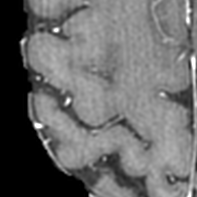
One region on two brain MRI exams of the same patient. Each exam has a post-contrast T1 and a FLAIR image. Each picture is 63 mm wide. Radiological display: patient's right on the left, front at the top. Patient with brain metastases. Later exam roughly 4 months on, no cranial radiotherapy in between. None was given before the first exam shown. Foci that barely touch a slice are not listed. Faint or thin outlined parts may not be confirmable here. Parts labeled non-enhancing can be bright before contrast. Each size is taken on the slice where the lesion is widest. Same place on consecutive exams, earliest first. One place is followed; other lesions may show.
First exam: no lesion outlined at this place.
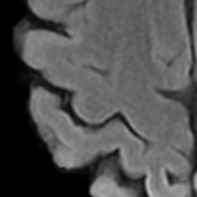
First exam, FLAIR image.
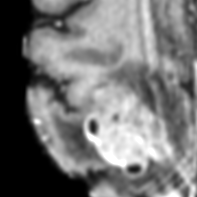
Second exam: 34 × 24 mm, 11 mL.
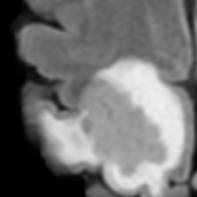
Second exam, FLAIR: edema 48 × 43 mm at this level, 30 mL in all.
{"lesion": "metastasis in the right frontoparietal region", "second exam": "has newly appeared (34 mm)"}